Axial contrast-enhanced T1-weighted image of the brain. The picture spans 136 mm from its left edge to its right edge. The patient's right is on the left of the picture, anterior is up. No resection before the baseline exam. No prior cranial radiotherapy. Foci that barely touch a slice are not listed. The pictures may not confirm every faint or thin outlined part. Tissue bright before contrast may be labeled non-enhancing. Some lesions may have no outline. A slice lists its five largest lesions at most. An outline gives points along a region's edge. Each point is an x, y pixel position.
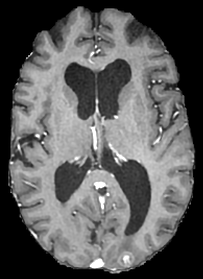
Findings: A metastasis, 13 × 12 mm, lies in the left occipital lobe. Position: outline 124,250 133,253 135,256 135,262 130,268 124,268 117,263 120,253.
Impression: Metastatic lesion in the left occipital lobe.